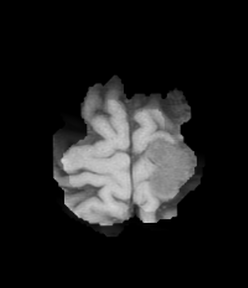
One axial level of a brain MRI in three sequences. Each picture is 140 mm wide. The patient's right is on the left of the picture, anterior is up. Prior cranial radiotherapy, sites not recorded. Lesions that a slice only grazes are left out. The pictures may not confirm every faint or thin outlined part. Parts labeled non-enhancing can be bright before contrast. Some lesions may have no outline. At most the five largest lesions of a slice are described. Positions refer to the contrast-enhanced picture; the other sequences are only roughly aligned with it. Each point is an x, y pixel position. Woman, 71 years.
Unenhanced T1-weighted image.
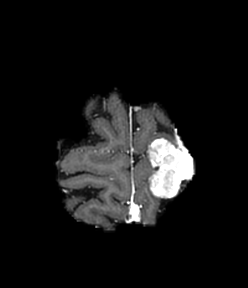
T1-weighted post-gadolinium image.
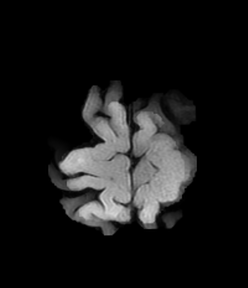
T2 FLAIR image.
This slice shows two metastases. At the surface of the paramedian frontal region there is an enhancing nodule, 4 mm. In the picture: (136, 108). There is an enhancing lesion in the left frontoparietal region, measuring 40 × 29 mm. Location in the picture: (173, 165).